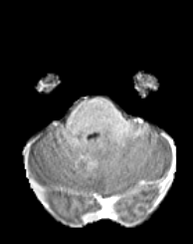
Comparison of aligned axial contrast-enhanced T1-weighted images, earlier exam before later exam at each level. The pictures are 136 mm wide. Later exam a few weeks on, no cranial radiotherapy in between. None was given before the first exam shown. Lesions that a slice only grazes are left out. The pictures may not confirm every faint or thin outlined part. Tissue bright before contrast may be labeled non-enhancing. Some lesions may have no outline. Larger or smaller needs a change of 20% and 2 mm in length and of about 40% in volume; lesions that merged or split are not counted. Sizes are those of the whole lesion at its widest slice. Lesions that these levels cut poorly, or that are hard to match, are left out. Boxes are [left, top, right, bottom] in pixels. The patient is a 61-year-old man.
Level 1, earlier: lesion in the right cerebellar hemisphere, 19 mm, faint, box [75, 155, 101, 175].
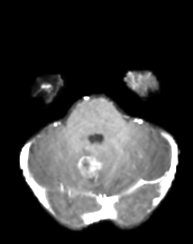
Level 1, later: the lesion in the right cerebellar hemisphere measures 18 mm against 19 mm before (volume 1.6 to 2.2 mL), box [78, 156, 103, 178].
- Lesions described: one.